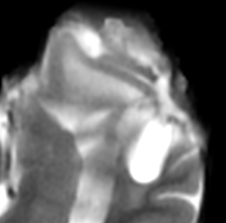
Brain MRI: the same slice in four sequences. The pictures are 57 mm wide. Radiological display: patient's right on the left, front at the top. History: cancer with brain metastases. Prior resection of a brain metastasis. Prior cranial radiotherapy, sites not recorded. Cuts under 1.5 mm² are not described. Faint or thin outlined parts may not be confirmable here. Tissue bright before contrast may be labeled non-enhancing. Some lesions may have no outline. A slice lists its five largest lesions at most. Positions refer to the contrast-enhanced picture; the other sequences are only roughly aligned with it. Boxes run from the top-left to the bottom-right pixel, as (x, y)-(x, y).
T2-weighted image.
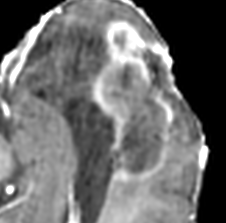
Contrast-enhanced T1-weighted image.
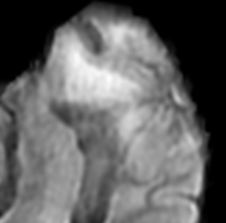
FLAIR image.
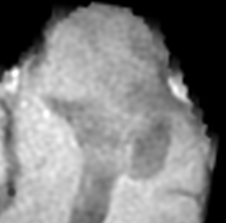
Pre-contrast T1-weighted image.
- Postoperative cavity in the left temporal lobe, 9 × 5 mm. Position: box (148, 55)-(166, 87).
- Enhancement along the surgical cavity, 42 mm long and up to 14 mm thick, lies in the left temporal lobe. A rim of enhancement surrounds a non-enhancing core. Bright T2/FLAIR signal (edema or treatment change) of 21 × 15 mm is outlined beside it. Position: box (91, 18)-(175, 183).